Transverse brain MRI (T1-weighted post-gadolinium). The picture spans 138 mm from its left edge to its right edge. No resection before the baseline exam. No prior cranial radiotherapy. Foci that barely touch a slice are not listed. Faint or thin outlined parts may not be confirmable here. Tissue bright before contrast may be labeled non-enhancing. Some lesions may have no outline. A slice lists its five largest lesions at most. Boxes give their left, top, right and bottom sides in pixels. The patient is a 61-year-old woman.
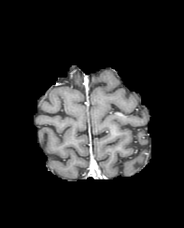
Three metastases lie at this level. In the left frontoparietal region there is a metastasis, 6 × 5 mm. It has a part labeled non-enhancing. Location in the picture: box left=109, top=133, right=117, bottom=139. A lesion, 10 × 4 mm, lies in the left frontoparietal region. It has a part labeled non-enhancing. Position: box left=113, top=112, right=125, bottom=119. A metastasis, 4 mm, lies in the left parietal lobe. It has a part labeled non-enhancing. Location in the picture: box left=113, top=148, right=118, bottom=151.